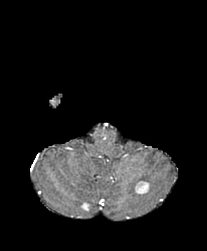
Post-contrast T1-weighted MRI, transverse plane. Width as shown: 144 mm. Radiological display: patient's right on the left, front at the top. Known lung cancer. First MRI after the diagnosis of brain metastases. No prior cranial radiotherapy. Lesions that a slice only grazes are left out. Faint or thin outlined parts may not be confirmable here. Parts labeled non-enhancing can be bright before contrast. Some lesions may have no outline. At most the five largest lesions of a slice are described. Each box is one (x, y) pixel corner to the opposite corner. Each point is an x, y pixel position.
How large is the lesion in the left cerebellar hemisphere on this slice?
About 12 × 10 mm.
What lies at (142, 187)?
In the left cerebellar hemisphere there is an enhancing metastasis, 12 × 10 mm.